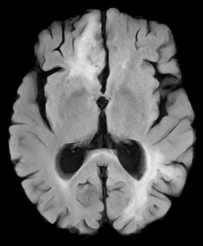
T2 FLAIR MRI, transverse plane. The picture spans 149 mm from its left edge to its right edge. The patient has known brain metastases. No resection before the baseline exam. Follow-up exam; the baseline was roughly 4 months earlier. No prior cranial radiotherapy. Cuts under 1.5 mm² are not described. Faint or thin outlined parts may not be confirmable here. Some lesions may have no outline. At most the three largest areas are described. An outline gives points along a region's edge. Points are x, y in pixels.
Findings: Edema of 51 × 25 mm surrounds a 21 × 13 mm lesion in the right cerebral hemisphere. Extent of the bright signal: outline (90, 18) (95, 19) (97, 25) (95, 40) (98, 53) (94, 51) (94, 45) (92, 44) (90, 46) (91, 54) (87, 59) (90, 63) (89, 70) (95, 71) (98, 62) (103, 60) (103, 68) (97, 75) (97, 84) (93, 88) (88, 88) (85, 81) (79, 76) (70, 76) (71, 69) (69, 66) (69, 61) (75, 56) (75, 43) (84, 32). Edema of 24 × 11 mm surrounds a 5 × 3 mm lesion in the left temporoparietal region. Extent of the bright signal: outline (154, 153) (159, 153) (162, 155) (163, 158) (162, 165) (166, 167) (166, 172) (167, 173) (170, 172) (169, 168) (170, 167) (174, 169) (173, 177) (170, 178) (168, 176) (162, 174) (157, 169) (155, 170) (152, 163) (148, 160) (148, 156) (151, 156).
Impression: Perilesional edema.